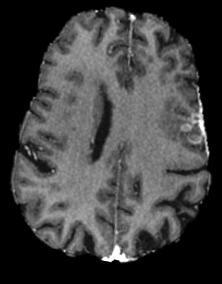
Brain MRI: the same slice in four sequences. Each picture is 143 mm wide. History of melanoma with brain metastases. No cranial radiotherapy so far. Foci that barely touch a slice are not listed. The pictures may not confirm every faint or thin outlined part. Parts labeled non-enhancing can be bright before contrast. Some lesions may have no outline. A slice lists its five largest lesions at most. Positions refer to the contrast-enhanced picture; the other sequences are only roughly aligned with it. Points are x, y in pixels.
Contrast-enhanced T1-weighted image.
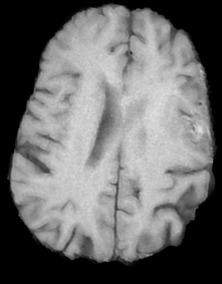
Unenhanced T1-weighted image.
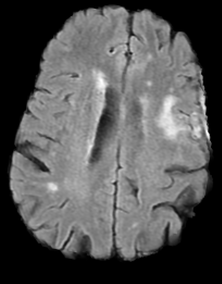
FLAIR image.
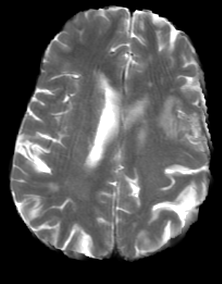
T2-weighted image.
There is a surgical cavity in the left frontal lobe, 9 × 8 mm on this slice. Position: (196, 130). Enhancement along the surgical cavity, 22 mm long and up to 7 mm thick, lies in the left frontal lobe. Bright T2/FLAIR signal (edema or treatment change) of 29 × 18 mm surrounds it. Location in the picture: (195, 117).